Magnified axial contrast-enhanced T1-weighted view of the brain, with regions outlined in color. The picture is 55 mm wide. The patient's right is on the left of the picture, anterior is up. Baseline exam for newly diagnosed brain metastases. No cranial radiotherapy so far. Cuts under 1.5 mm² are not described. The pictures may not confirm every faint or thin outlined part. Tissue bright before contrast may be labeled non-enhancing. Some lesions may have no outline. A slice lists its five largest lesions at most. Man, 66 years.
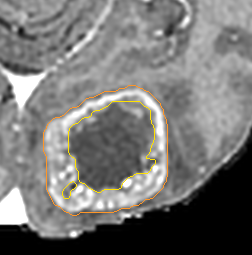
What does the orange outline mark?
A centrally non-enhancing metastasis in the left parieto-occipital region measures 32 × 28 mm. It is partly non-enhancing.
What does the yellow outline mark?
The non-enhancing core, 22 × 19 mm.